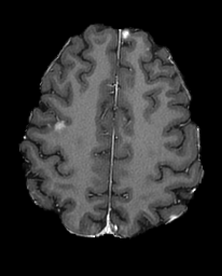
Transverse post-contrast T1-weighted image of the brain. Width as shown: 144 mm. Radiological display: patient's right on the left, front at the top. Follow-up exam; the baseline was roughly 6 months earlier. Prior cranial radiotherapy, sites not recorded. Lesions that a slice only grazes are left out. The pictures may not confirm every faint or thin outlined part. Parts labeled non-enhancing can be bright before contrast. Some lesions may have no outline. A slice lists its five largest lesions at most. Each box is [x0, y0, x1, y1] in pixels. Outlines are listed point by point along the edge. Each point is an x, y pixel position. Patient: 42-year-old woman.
Four lesions are outlined on this slice. A lesion, 2 mm, lies in the right parietal lobe. It barely stands out from the surrounding brain here. Position: box [32, 191, 34, 193]. A metastasis in the right frontal lobe measures 9 × 7 mm. Location in the picture: outline 61,121 64,121 66,128 64,128 60,132 56,132 54,128 55,124. A metastasis, 7 × 6 mm, lies in the paramedian frontal region. In the picture: outline 124,29 127,29 130,33 130,37 127,39 123,39 122,35. An enhancing lesion in the left parietal lobe measures 4 mm. Position: box [170, 216, 176, 220].